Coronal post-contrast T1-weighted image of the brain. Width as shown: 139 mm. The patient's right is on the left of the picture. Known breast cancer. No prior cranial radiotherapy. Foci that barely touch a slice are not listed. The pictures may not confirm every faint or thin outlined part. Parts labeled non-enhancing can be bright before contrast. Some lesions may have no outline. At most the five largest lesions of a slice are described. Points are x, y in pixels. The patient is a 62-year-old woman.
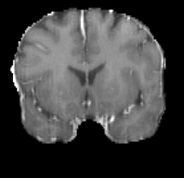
Two metastases lie at this level. A plaque-like enhancing deposit over the right cerebral hemisphere measures 77 mm from end to end in three parts. Location in the picture: parts at (13, 69) and (27, 30) and (33, 23). Over the left frontal region there is a sheet-like enhancing lesion, 36 mm long and up to 3 mm thick. In the picture: (146, 31).